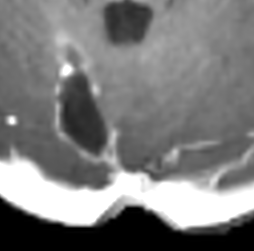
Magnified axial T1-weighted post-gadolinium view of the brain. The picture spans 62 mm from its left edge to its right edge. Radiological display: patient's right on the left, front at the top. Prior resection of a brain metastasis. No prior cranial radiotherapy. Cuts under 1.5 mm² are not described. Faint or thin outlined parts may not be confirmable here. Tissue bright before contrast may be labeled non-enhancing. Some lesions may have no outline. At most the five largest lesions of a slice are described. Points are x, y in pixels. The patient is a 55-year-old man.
- There is a surgical cavity in the right cerebellar hemisphere, 38 × 17 mm on this slice. Position: (81, 122).